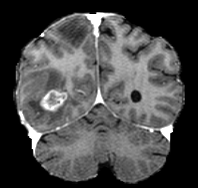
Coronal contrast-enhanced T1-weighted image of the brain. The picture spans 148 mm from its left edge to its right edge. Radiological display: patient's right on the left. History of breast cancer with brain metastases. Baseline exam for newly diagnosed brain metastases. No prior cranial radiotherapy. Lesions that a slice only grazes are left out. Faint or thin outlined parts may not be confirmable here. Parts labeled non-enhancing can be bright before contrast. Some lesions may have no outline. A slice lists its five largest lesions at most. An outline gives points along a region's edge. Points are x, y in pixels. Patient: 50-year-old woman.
{"lesion 1": "ring-enhancing metastasis in the right cerebral hemisphere, 23 × 18 mm, non-enhancing center; outline 50,89 60,90 62,92 64,91 69,94 64,105 57,112 53,113 45,112 40,106 41,98"}